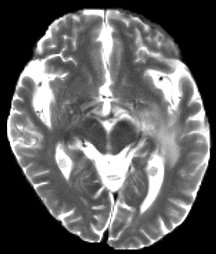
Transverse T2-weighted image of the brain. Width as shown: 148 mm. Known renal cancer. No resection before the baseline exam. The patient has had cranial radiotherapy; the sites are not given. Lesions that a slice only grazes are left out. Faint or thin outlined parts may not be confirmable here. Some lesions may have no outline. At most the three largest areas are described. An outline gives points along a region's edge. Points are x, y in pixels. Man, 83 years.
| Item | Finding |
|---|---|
| Edema 1 | 48 × 27 mm; outline 150,104 155,105 162,120 168,127 171,129 177,125 181,126 181,131 177,138 180,155 170,169 165,168 159,161 157,148 152,141 137,132 136,127 130,118 133,110 147,108 |